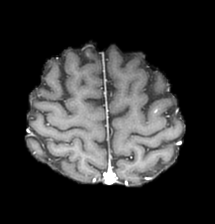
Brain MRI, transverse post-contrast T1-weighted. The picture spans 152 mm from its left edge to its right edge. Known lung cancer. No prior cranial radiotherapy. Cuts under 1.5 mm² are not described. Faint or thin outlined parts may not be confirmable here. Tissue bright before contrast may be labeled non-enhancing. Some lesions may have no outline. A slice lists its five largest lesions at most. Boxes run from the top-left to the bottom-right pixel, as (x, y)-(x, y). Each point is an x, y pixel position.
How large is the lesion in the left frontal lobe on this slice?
About 3 mm.
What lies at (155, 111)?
In the left frontal lobe there is an enhancing lesion, 3 mm.